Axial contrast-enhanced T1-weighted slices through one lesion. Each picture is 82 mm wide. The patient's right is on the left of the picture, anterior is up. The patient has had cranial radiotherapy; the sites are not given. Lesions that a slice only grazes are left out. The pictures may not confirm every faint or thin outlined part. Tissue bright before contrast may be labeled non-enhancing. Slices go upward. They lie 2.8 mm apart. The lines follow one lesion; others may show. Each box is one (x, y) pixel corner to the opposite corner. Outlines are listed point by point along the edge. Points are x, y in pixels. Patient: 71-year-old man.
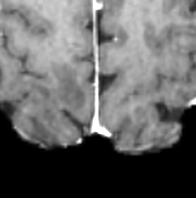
Slice 1: the lesion has no outline here.
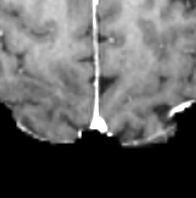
Slice 2: 3 mm, faint, box (58, 91) to (62, 97).
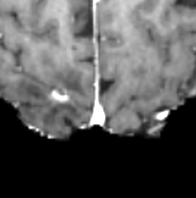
Slice 3: 10 mm from end to end in two parts, parts at box (48, 90) to (72, 105) and outline 62,87 65,87 66,89 69,90 70,93 67,93 65,90 62,90.
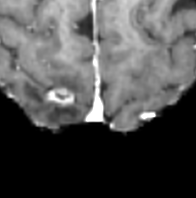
Slice 4: 13 mm from end to end in two parts, parts at outline 49,92 53,95 55,99 66,100 68,103 72,105 68,105 66,107 62,107 57,104 45,103 43,100 43,96 44,94 and box (56, 86) to (72, 95).
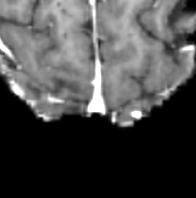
Slice 5: 14 mm from end to end in two parts, parts at box (40, 93) to (55, 105) and box (59, 88) to (72, 99).
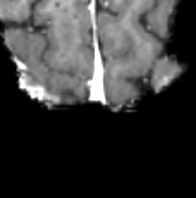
Slice 6: 8 × 4 mm, box (43, 93) to (60, 104).
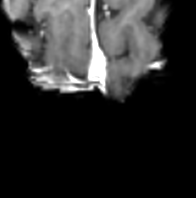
Slice 7: the lesion has no outline here.
Findings: There is enhancing tissue at the cavity margin over the right frontoparietal region. It extends over 14 mm in the axial plane and 13 mm in height; volume 0.36 mL.